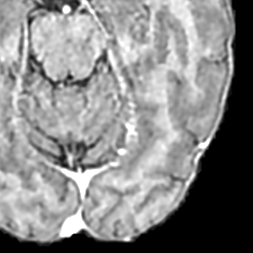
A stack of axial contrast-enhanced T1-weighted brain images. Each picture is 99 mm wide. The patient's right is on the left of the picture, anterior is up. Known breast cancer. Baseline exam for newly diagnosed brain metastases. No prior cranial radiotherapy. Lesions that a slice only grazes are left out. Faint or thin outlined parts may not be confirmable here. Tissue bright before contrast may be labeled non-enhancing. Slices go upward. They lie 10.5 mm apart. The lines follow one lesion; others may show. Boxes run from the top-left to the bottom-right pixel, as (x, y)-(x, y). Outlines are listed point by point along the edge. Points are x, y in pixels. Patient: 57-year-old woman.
Slice 1: the lesion has no outline here.
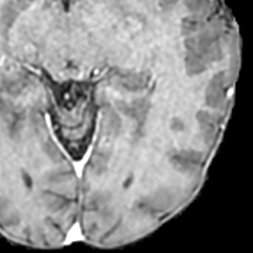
Slice 2: 31 mm from end to end in two parts, parts at outline (220, 133) (223, 133) (221, 143) (217, 148) (214, 154) (214, 157) (211, 162) (210, 166) (209, 167) (205, 167) (205, 161) (210, 156) (210, 146) (212, 143) (215, 142) (219, 138) and box (220, 123)-(226, 130).
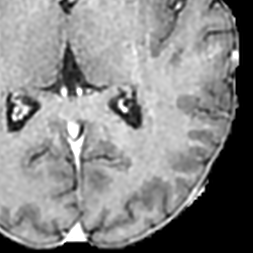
Slice 3: 44 mm long and up to 4 mm thick, outline (229, 124) (230, 128) (223, 143) (223, 148) (213, 161) (202, 183) (202, 185) (205, 186) (205, 192) (192, 205) (185, 206) (172, 220) (169, 218) (192, 191) (205, 166) (214, 155) (213, 152) (219, 147) (223, 134) (227, 132) (226, 126).
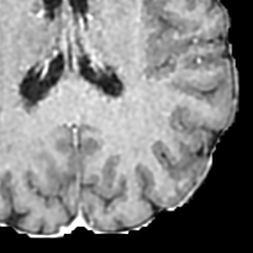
Slice 4: 84 mm from end to end in six parts, largest parts at outline (205, 175) (202, 183) (183, 206) (178, 207) (173, 211) (168, 210) (173, 207) (187, 193) (190, 192) (196, 184) (196, 181) and box (205, 158)-(212, 174) and box (234, 68)-(237, 92).
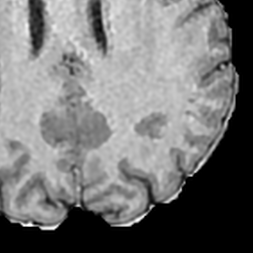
Slice 5: 72 mm from end to end in three parts, parts at outline (143, 214) (146, 214) (139, 223) (136, 223) (131, 227) (120, 227) (119, 226) (121, 223) (124, 223) (128, 219) (132, 221) (134, 218) (138, 217) and outline (179, 189) (181, 189) (182, 192) (180, 193) (172, 202) (165, 203) (170, 196) (176, 193) and outline (235, 99) (236, 104) (234, 106) (234, 110) (232, 112) (232, 115) (229, 120) (229, 125) (228, 127) (223, 131) (223, 137) (216, 146) (214, 151) (211, 153) (210, 157) (207, 159) (202, 168) (195, 172) (196, 167) (200, 163) (202, 158) (205, 154) (210, 150) (212, 147) (212, 145) (219, 136) (220, 130) (223, 129) (223, 125) (228, 116) (228, 113) (230, 111) (230, 107) (232, 105) (232, 102).
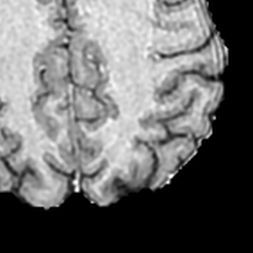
Slice 6: 2 mm, box (168, 175)-(174, 178).
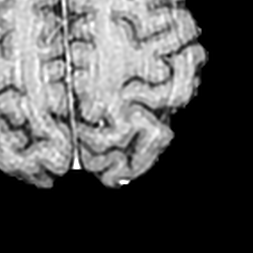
Slice 7: the lesion has no outline here.
There is a sheet-like enhancing lesion over the left cerebral hemisphere. It extends over 84 mm in the axial plane and 53 mm in height; volume 2.8 mL.